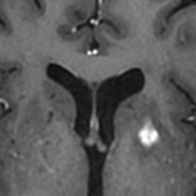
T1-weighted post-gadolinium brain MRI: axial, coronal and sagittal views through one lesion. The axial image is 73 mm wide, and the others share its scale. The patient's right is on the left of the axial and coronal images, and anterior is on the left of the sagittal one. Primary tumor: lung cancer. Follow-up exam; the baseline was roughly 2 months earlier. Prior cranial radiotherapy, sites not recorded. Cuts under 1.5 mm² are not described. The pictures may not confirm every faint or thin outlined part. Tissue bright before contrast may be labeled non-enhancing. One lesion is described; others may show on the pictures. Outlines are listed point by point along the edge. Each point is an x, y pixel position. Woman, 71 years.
Axial: 13 × 9 mm, outline 147,116 159,130 161,137 161,142 149,150 140,145 136,135.
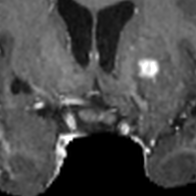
Coronal: 10 × 10 mm, outline 139,58 155,58 161,66 159,75 154,79 138,78 136,64.
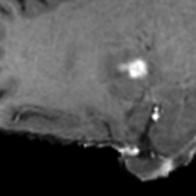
Sagittal: 12 × 8 mm, outline 131,58 144,58 149,66 148,74 144,78 131,79 124,71 117,68 119,63 124,63.
Findings: The images show an enhancing lesion in the left deep gray matter. It measures 13 × 9 mm in the axial plane and 8 mm in total height, with a volume of 0.37 mL.